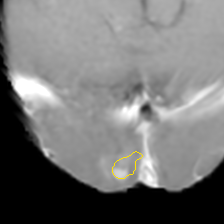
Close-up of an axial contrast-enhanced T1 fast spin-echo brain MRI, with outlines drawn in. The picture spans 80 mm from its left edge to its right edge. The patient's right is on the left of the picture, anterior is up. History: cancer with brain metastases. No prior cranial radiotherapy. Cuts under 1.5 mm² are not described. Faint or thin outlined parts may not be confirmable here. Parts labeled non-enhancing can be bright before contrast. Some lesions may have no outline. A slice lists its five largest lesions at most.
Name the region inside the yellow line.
There is a faint lesion in the right occipital region, measuring 12 × 7 mm.